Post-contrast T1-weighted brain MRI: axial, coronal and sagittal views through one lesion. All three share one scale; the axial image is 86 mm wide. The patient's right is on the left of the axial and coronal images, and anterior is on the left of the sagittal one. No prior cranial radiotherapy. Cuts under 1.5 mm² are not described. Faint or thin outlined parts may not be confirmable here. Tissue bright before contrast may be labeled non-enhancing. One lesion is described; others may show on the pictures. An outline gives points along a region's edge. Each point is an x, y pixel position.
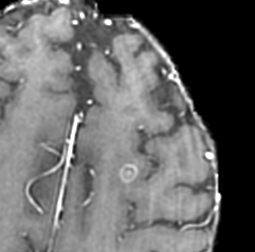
Axial: 8 × 7 mm, faint, outline (123, 163) (140, 165) (134, 184) (120, 182) (117, 169).
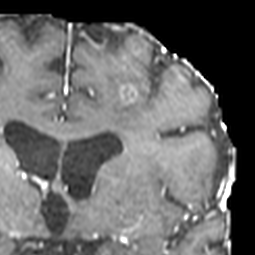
Coronal: 11 × 8 mm, faint, outline (119, 83) (136, 83) (139, 87) (139, 99) (135, 103) (135, 111) (132, 114) (128, 112) (128, 107) (120, 103).
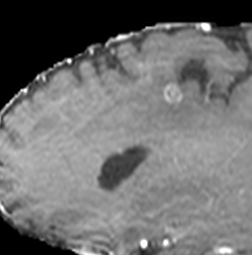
Sagittal: 10 × 7 mm, outline (167, 83) (176, 83) (183, 92) (183, 100) (172, 113) (164, 101) (164, 87).
- There is an enhancing lesion in the left frontal lobe.
- Overall size: 8 × 7 mm axially, 11 mm craniocaudally; volume 0.22 mL.
- About 27% of the lesion does not enhance.